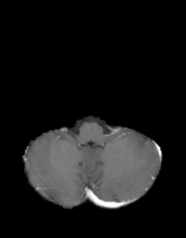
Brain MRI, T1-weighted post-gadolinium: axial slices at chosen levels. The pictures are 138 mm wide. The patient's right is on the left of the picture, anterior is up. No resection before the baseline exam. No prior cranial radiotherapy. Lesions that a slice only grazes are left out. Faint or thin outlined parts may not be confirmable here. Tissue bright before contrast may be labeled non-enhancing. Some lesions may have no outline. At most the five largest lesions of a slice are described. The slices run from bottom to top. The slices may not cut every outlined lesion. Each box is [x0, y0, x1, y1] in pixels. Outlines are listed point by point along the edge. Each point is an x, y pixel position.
Slice 1: No metastasis recorded here.
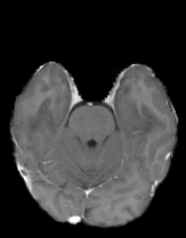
Slice 2: No lesion marked on this slice.
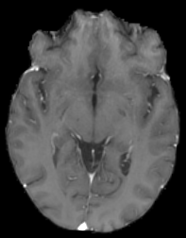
Slice 3: No lesion marked on this slice.
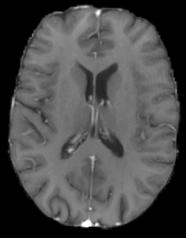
Slice 4: No lesion marked on this slice.
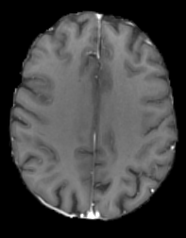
Slice 5: No metastasis recorded here.
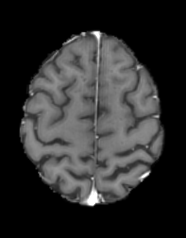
Slice 6: No metastasis is outlined at this level.
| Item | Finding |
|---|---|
| Metastases | none outlined |